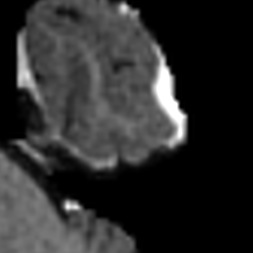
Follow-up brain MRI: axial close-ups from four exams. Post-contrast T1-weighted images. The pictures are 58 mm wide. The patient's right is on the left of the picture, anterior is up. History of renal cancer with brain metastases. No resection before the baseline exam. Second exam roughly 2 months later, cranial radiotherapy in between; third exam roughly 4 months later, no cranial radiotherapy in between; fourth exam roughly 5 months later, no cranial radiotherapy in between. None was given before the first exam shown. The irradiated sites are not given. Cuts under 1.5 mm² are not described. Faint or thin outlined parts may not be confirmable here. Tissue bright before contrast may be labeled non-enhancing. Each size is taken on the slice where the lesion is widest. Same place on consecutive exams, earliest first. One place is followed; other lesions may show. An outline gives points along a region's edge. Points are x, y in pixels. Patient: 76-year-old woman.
First exam: 23 mm across, 0.79 mL, outline (158, 57) (166, 58) (170, 72) (176, 78) (176, 97) (188, 117) (188, 134) (180, 145) (166, 143) (175, 133) (175, 126) (160, 113) (157, 99) (151, 95) (151, 74) (157, 69).
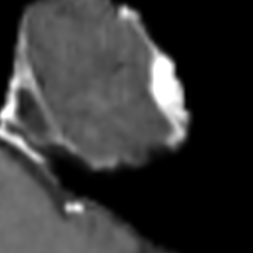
Second exam: 26 mm across, 1.1 mL, outline (149, 51) (165, 54) (175, 63) (173, 73) (185, 92) (186, 136) (176, 133) (161, 106) (148, 101).
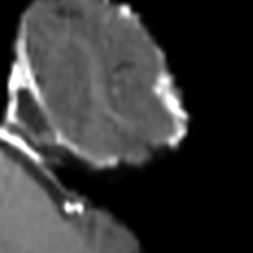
Third exam: 16 mm across, 0.48 mL, outline (162, 68) (179, 89) (179, 100) (188, 111) (186, 125) (171, 118) (166, 105) (151, 92) (151, 80).
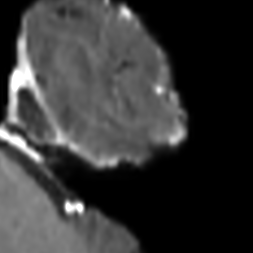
Fourth exam: 12 mm across, 0.21 mL in two parts, faint, outline (162, 69) (170, 72) (164, 95) (167, 99) (172, 90) (179, 95) (179, 109) (173, 115) (157, 101) (157, 96) (153, 93) (160, 82) (166, 80) (160, 73).
{"lesion": "sheet-like enhancing lesion over the left temporal region", "second exam": "measures 26 mm against 23 mm before (volume 0.79 to 1.1 mL)", "third exam": "decreased from 26 to 16 mm (volume 1.1 to 0.48 mL)", "fourth exam": "has a volume of 0.21 mL, previously 0.48 mL"}